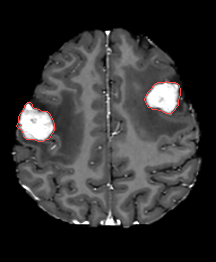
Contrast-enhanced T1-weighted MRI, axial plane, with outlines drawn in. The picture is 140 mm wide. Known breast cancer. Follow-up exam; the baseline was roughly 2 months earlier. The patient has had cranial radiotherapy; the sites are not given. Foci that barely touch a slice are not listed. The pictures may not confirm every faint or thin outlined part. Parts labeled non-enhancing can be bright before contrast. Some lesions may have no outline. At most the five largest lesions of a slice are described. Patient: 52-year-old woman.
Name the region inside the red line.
An enhancing mass in the right frontoparietal region measures 27 × 22 mm. A metastasis, 24 × 22 mm, lies in the left frontal lobe.